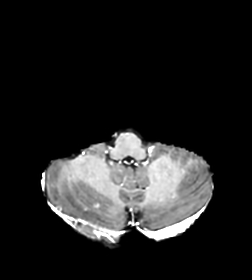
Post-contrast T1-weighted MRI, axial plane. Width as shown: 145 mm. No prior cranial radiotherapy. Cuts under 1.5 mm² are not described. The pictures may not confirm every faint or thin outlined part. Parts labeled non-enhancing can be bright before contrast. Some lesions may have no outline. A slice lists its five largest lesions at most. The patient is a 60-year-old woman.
Two metastases lie at this level. An enhancing metastasis in the right cerebellar hemisphere measures 3 mm. An enhancing metastasis in the right cerebellar hemisphere measures 4 mm.